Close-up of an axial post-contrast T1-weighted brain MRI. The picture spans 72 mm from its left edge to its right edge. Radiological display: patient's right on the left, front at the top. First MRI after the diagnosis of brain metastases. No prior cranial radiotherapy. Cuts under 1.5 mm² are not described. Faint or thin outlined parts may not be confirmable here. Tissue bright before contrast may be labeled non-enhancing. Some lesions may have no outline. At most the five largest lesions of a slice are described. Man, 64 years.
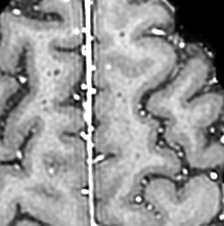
In the right frontal lobe there is an enhancing nodule, 2 mm. In the paramedian frontal region there is an enhancing lesion, 2 mm.